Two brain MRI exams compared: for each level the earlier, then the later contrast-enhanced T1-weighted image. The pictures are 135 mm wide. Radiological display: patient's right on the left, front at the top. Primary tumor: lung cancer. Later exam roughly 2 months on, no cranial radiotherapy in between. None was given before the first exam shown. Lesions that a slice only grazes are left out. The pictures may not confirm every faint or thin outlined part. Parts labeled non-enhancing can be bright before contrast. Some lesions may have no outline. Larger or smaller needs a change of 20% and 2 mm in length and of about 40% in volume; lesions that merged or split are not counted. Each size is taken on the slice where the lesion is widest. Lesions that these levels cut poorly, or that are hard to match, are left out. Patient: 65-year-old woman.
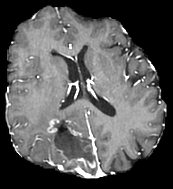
Level 1, earlier: enhancing tissue at the cavity margin in the right cerebral hemisphere, 18 mm.
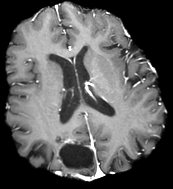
Level 1, later: the enhancing tissue at the cavity margin in the right cerebral hemisphere has no outline now; it measured 18 mm.
Among the lesions described: one no longer outlined.